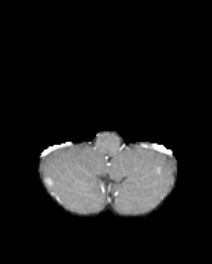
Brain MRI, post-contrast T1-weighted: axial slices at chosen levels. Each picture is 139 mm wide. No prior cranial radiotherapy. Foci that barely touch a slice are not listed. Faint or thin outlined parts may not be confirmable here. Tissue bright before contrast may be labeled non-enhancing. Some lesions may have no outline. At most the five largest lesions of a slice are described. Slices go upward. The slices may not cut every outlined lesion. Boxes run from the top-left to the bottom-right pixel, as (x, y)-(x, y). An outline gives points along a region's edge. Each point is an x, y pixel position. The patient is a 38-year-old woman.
Slice 1: Enhancing metastasis in the right cerebellar hemisphere, 8 × 6 mm, box (45, 177)-(53, 188); poorly enhancing lesion in the left cerebellar hemisphere, 5 × 4 mm, box (157, 167)-(162, 174).
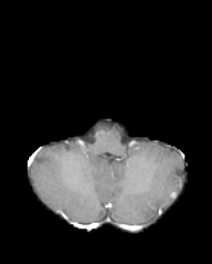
Slice 2: Enhancing nodule in the left cerebellar hemisphere, 6 × 5 mm, box (170, 192)-(177, 199).
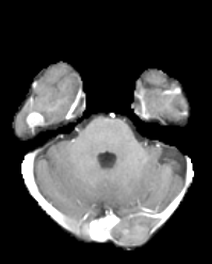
Slice 3: Enhancing lesion in the right temporal lobe, 13 × 10 mm, box (25, 113)-(45, 128); faint lesion near the tentorium on the left, 5 × 4 mm, box (122, 228)-(129, 235).
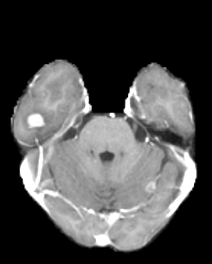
Slice 4: Metastasis in the right temporal lobe, 12 × 11 mm, box (28, 113)-(45, 128); enhancing lesion near the tentorium on the left, 10 × 6 mm, box (145, 181)-(156, 192).
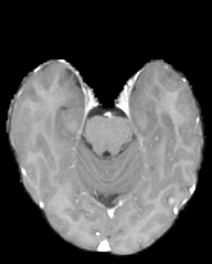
Slice 5: Poorly enhancing lesion in the left temporo-occipital region, 7 × 6 mm, box (167, 196)-(176, 206).
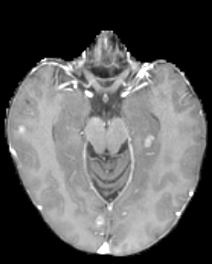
Slice 6: Enhancing lesion in the right temporal lobe, 7 × 6 mm, box (18, 125)-(26, 134); metastasis near the tentorium on the right, 7 × 6 mm, box (95, 216)-(104, 226); metastasis in the left cerebral hemisphere, 10 × 6 mm, box (143, 134)-(154, 148).
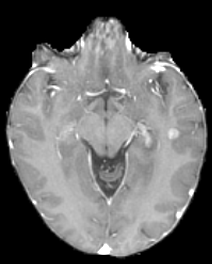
Slice 7: Faint lesion in the right occipital lobe, 4 mm, outline (89, 235) (91, 235) (93, 240) (88, 237); enhancing lesion in the left cerebral hemisphere, 9 × 5 mm, box (145, 135)-(152, 148); metastasis in the left temporal lobe, 8 × 8 mm, box (167, 128)-(178, 139).
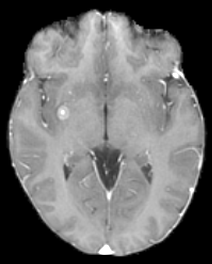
Slice 8: Enhancing nodule in the right deep gray matter, 10 × 9 mm, box (56, 106)-(68, 121).
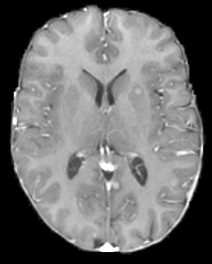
Slice 9: Poorly enhancing lesion in the right occipital lobe, 4 mm, box (93, 232)-(98, 238); enhancing metastasis near the midline, 7 × 6 mm, box (111, 181)-(120, 189); faint lesion in the left deep gray matter, 6 × 4 mm, box (134, 88)-(142, 95); faint lesion in the left temporoparietal region, 6 × 4 mm, box (173, 178)-(178, 187).
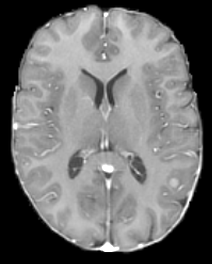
Slice 10: Faint lesion in the right temporoparietal region, 2 mm, box (26, 162)-(29, 164); faint lesion in the right parieto-occipital region, 3 mm, box (46, 199)-(49, 203); poorly enhancing lesion near the midline, 3 mm, box (115, 187)-(119, 189); lesion in the left temporoparietal region, 7 × 6 mm, box (170, 178)-(178, 188).
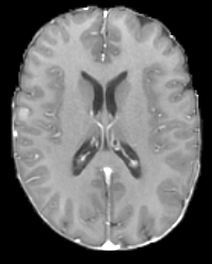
Slice 11: Metastasis in the right frontoparietal region, 9 × 8 mm, box (18, 109)-(29, 121).
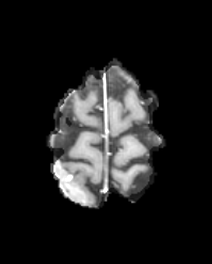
Slice 12: Sheet-like enhancing lesion over the right frontoparietal region, 38 mm long and up to 10 mm thick, outline (57, 159) (61, 160) (61, 166) (70, 175) (66, 177) (66, 180) (76, 180) (77, 186) (94, 201) (92, 206) (79, 205) (64, 194) (63, 190) (60, 188) (60, 180) (53, 172) (53, 165).
Outlined metastases on these slices: 21. The largest by volume lies over the right frontoparietal region and measures 38 × 13 mm.